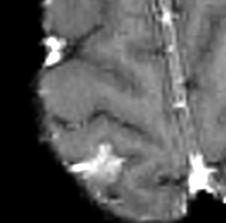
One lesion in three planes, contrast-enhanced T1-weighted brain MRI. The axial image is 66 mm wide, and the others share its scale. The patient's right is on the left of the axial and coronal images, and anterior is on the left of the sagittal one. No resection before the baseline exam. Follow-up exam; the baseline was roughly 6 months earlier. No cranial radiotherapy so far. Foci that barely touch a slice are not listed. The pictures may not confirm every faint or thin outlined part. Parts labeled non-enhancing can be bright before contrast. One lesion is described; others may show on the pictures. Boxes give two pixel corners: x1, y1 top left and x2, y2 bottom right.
Axial: 13 × 11 mm, box x1=83 y1=145 x2=124 y2=182.
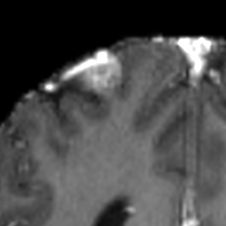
Coronal: 16 × 13 mm, box x1=76 y1=52 x2=122 y2=105.
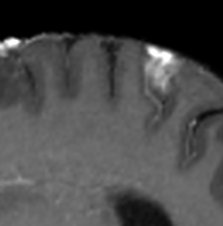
Sagittal: 16 × 11 mm, box x1=145 y1=52 x2=181 y2=105.
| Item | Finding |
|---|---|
| Lesion | metastatic lesion in the right parietal lobe |
| Size | 13 × 11 mm axial, 15 mm high, 0.65 mL |
| Non-enhancing core | 7% |